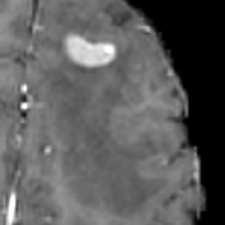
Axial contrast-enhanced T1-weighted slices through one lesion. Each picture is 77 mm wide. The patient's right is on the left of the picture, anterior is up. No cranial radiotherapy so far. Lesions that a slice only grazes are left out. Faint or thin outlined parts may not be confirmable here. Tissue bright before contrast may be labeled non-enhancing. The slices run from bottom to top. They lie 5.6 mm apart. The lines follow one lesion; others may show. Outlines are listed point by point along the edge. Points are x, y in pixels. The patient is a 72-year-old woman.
Slice 1: the lesion has no outline here.
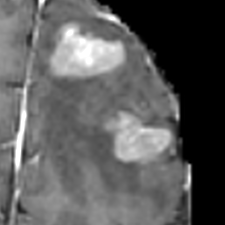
Slice 2: 25 × 18 mm, outline (118, 110) (139, 117) (144, 124) (156, 129) (169, 129) (174, 141) (155, 162) (118, 162) (112, 150) (112, 137) (101, 128).
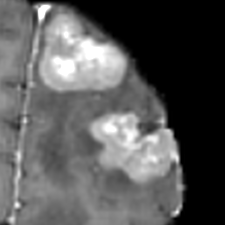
Slice 3: 32 × 23 mm, outline (110, 110) (133, 110) (144, 130) (163, 129) (174, 138) (176, 161) (162, 177) (137, 185) (124, 172) (96, 163) (100, 145) (88, 135) (88, 123).
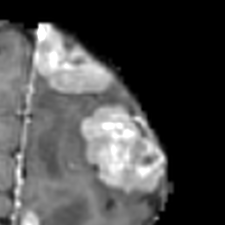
Slice 4: 35 × 25 mm, outline (101, 105) (126, 107) (142, 134) (161, 146) (165, 172) (152, 192) (122, 192) (95, 177) (78, 126).
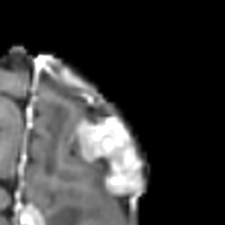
Slice 5: 31 × 20 mm, outline (110, 116) (122, 124) (139, 152) (144, 180) (140, 187) (122, 197) (106, 189) (108, 165) (101, 160) (87, 162) (80, 156) (79, 143) (75, 139) (76, 123) (97, 123).
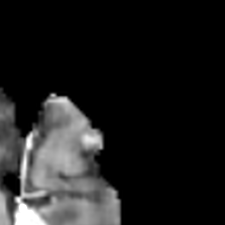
Slice 6: 8 × 7 mm, outline (80, 131) (95, 131) (102, 137) (102, 141) (87, 150) (80, 141).
- There is an enhancing mass in the left frontal lobe.
- Overall size: 35 × 25 mm axially, 27 mm craniocaudally; volume 9.8 mL.